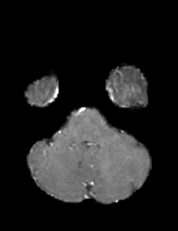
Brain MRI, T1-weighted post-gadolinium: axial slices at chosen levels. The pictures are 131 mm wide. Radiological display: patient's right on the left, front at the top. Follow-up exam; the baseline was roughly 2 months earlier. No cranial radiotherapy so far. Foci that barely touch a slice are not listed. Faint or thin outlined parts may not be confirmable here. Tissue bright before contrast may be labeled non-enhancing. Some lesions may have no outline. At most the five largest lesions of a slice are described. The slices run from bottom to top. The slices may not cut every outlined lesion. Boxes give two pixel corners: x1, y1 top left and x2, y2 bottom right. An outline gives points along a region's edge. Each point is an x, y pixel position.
Slice 1: No metastasis is outlined at this level.
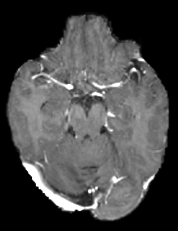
Slice 2: No metastasis is outlined at this level.
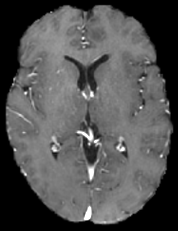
Slice 3: No metastasis recorded here.
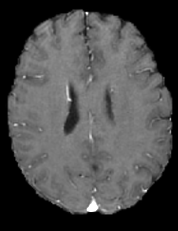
Slice 4: No metastasis is outlined at this level.
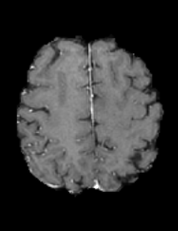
Slice 5: No metastasis is outlined at this level.
- No metastasis is outlined on this exam.